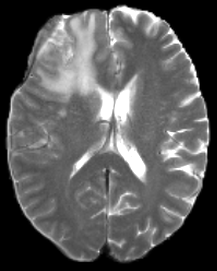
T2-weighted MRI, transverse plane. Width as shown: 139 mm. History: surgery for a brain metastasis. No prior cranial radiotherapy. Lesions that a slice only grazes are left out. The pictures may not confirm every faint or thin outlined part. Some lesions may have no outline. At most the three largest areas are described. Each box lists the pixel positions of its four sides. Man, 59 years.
Findings: Bright signal of 62 × 44 mm borders the surgical cavity in the right frontal lobe. Extent of the bright signal: box left=37, top=14, right=103, bottom=104.
Impression: Perilesional edema.